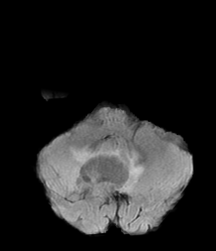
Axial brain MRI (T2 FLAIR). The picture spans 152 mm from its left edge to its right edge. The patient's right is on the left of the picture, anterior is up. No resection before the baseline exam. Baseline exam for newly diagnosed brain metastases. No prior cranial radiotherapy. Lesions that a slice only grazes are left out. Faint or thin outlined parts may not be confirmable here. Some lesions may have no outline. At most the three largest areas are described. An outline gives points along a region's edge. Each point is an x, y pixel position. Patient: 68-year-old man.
- Bright signal of 64 × 36 mm, in keeping with edema, lies around a 39 × 33 mm lesion in the medial cerebellum, mostly on the right. Extent of the bright signal: outline (90, 143) (90, 149) (94, 148) (95, 150) (100, 144) (108, 143) (129, 154) (132, 151) (139, 153) (137, 163) (143, 166) (144, 171) (132, 192) (119, 191) (128, 177) (128, 169) (115, 156) (101, 155) (90, 158) (79, 170) (75, 181) (77, 191) (69, 191) (61, 185) (60, 175) (54, 163) (62, 156) (67, 156) (69, 148) (80, 149).